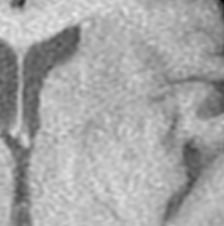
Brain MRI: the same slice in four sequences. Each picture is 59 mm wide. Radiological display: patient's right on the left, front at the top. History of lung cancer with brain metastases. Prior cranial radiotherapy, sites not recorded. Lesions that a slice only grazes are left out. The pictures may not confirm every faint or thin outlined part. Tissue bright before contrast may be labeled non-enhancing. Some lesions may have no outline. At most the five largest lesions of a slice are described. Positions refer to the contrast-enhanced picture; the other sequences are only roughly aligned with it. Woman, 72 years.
Unenhanced T1-weighted image.
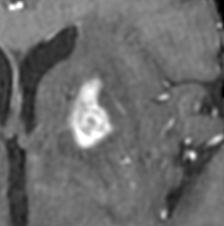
Post-contrast T1-weighted image.
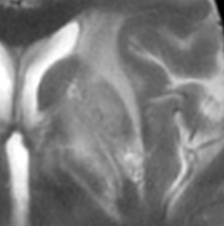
T2-weighted image.
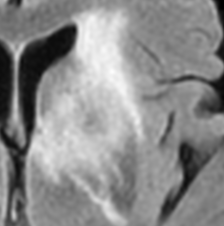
T2 FLAIR image.
There is an enhancing mass in the left deep gray matter, measuring 20 × 13 mm. It is partly non-enhancing. Bright T2/FLAIR signal (edema or treatment change) of 58 × 32 mm surrounds it.